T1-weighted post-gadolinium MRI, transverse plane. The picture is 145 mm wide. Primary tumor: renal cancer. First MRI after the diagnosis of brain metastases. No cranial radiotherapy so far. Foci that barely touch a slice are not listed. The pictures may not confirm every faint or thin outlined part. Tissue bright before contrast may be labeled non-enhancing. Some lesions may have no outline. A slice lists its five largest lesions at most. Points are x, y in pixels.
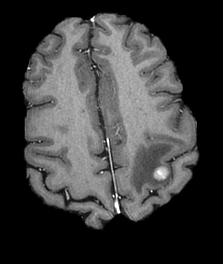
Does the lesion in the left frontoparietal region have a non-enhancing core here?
No non-enhancing core is outlined in it.
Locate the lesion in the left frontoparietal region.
(160, 173).